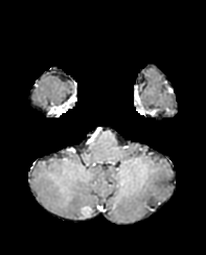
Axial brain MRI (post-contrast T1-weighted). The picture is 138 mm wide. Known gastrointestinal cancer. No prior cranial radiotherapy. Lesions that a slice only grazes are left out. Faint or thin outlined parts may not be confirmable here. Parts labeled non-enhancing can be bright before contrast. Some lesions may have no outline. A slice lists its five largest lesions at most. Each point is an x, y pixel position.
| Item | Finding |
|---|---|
| Lesion 1 | enhancing metastasis in the right cerebellar hemisphere, 9 × 9 mm; (86, 210) |